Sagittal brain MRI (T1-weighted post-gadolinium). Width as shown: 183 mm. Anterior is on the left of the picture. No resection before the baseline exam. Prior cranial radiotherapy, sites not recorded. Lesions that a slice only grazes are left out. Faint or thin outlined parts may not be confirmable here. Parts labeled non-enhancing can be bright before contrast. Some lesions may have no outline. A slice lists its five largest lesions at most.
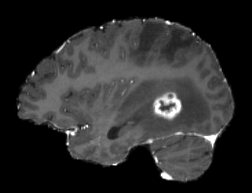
An enhancing lesion, 23 × 21 mm, lies in the right cerebral hemisphere. It is partly non-enhancing.